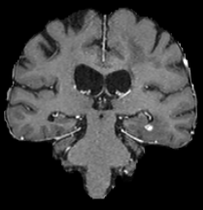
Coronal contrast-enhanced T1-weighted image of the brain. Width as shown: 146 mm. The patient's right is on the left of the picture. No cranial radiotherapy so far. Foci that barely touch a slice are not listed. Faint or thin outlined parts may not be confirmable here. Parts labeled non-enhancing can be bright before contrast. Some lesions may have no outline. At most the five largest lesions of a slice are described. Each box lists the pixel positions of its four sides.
Findings: In the left temporal lobe there is a metastasis, 8 × 6 mm. Position: box left=144, top=124, right=154, bottom=132.
Impression: Enhancing lesion in the left temporal lobe.